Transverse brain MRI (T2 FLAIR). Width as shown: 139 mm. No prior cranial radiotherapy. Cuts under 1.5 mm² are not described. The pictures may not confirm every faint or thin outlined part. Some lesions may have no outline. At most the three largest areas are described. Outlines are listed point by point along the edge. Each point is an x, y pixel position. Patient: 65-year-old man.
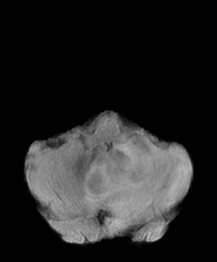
Bright signal of 52 × 32 mm, in keeping with edema, joins two lesions; the largest, 18 × 14 mm, lies in the left cerebellar hemisphere. Extent of the bright signal: outline 126,142 141,154 154,155 151,172 152,166 143,161 128,169 131,181 148,180 122,196 87,201 83,185 100,191 117,183 116,181 109,183 99,173 91,180 84,178 96,165 106,167 117,180 124,171 124,155 117,150 117,144.